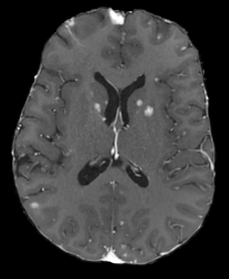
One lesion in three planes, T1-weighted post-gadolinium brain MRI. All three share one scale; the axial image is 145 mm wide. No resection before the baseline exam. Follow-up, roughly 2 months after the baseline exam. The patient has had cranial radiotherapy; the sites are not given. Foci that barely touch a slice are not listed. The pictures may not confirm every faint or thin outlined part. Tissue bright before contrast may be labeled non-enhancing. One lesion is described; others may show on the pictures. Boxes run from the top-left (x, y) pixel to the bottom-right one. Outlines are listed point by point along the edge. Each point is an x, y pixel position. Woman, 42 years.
Axial: 5 mm, box (136, 99) to (143, 106).
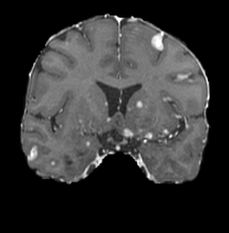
Coronal: 6 × 5 mm, outline 139,99 144,104 143,108 135,107.
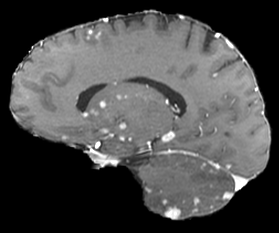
Sagittal: 5 × 5 mm, outline 104,100 106,102 106,107 101,108 99,106 99,102.
- There is an enhancing lesion in the left deep gray matter.
- Overall size: 5 mm axially, 5 mm craniocaudally; volume 0.06 mL.